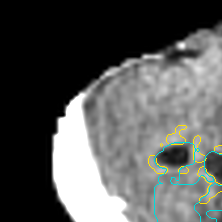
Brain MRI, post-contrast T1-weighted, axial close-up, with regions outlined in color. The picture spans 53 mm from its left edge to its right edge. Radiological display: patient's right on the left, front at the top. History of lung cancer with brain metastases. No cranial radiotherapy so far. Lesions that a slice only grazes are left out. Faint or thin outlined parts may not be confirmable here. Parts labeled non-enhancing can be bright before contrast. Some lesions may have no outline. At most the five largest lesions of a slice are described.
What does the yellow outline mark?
In the right cerebellar hemisphere there is enhancing tissue at the cavity margin, 5 × 2 mm. It barely stands out from the surrounding brain here. In the right cerebellar hemisphere there is enhancement along the surgical cavity, 15 × 6 mm in two parts in the part shown. It is faint on this slice. In the right cerebellar hemisphere there is enhancement along the surgical cavity, 2 mm. Its enhancement is faint at this level. Enhancement along the surgical cavity, 16 × 6 mm in two parts in the part shown, lies in the right cerebellar hemisphere. It is faint on this slice.
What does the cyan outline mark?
There is a surgical cavity in the right cerebellar hemisphere, 22 × 18 mm on this slice.